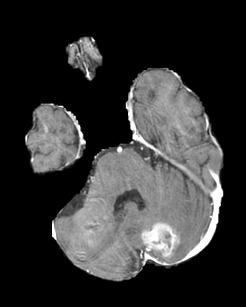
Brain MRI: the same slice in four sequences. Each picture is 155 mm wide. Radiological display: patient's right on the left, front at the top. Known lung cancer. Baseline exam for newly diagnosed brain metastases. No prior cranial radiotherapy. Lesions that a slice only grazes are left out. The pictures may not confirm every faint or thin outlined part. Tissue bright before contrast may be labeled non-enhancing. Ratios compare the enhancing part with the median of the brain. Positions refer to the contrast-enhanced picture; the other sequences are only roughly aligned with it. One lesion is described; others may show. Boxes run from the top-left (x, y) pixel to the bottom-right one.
Post-contrast T1-weighted image.
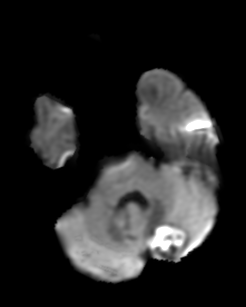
Diffusion-weighted image.
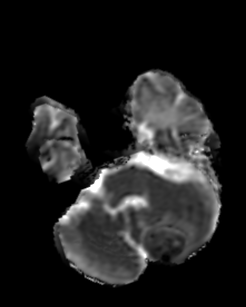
ADC map.
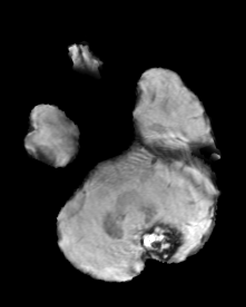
Susceptibility-weighted image.
- A metastasis, 26 × 23 mm, lies in the left cerebellar hemisphere. It has a part labeled non-enhancing. In the picture: box (141, 220) to (182, 257).